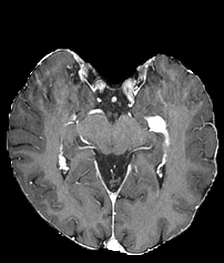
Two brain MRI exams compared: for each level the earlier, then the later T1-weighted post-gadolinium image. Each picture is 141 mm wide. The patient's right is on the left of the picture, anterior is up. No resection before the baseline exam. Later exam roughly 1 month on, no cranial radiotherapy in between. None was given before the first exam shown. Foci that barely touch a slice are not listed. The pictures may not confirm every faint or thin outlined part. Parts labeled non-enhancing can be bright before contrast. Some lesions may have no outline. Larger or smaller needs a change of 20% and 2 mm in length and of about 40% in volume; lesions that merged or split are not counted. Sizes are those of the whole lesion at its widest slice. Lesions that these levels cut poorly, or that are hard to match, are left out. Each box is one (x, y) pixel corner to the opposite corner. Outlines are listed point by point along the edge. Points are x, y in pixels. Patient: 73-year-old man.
Level 1, earlier: lesion in the left cerebral hemisphere, 14 mm, outline 154,115 159,115 165,121 166,124 165,132 153,132 149,128 147,124 147,119 149,117 153,117.
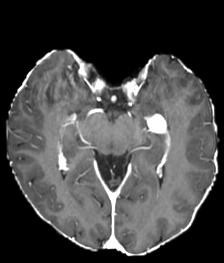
Level 1, later: the lesion in the left cerebral hemisphere increased from 14 to 17 mm (volume 0.70 to 1.1 mL), outline 154,113 164,116 167,122 167,133 153,133 148,130 145,117.
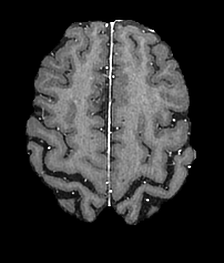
Level 2, earlier: lesion in the right frontal lobe, 3 mm, box (90, 77) to (93, 80).
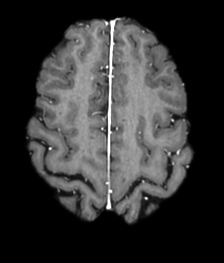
Level 2, later: the lesion in the right frontal lobe measures 2 mm against 3 mm before (volume 0.004 to 0.007 mL), box (90, 77) to (93, 79).
- Outlined metastases on the whole exam: two earlier, two now.
- Their total volume went from 0.70 to 1.1 mL.
- Among the lesions described: one larger.